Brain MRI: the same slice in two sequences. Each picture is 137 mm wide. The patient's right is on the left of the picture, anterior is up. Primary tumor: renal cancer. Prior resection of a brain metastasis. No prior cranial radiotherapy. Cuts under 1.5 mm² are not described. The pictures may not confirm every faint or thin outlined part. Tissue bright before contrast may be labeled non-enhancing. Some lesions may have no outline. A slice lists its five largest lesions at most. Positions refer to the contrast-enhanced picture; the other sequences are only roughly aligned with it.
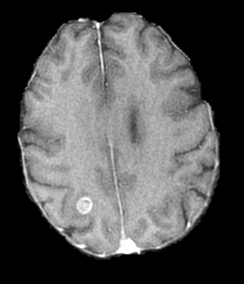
Post-contrast T1-weighted image.
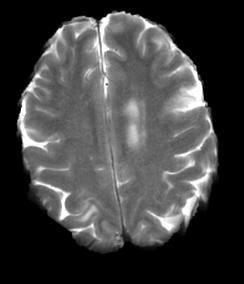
T2-weighted image.
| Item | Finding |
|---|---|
| Lesion 1 | enhancing lesion in the right frontoparietal region, 11 × 10 mm, edema 23 × 18 mm |